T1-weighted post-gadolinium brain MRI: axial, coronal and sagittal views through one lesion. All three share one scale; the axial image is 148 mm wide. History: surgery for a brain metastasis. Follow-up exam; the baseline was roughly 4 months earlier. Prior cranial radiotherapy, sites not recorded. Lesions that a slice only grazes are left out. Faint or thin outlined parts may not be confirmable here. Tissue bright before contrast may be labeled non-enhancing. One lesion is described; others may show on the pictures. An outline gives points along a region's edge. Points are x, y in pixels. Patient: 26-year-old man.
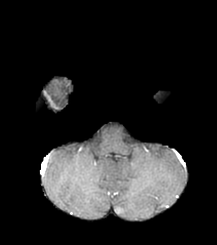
Axial: 7 × 6 mm, outline 116,206 123,207 124,213 115,214 114,209.
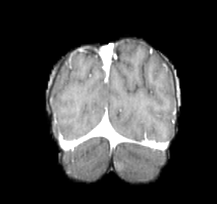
Coronal: 8 × 7 mm, faint, outline 116,162 124,163 124,168 121,172 115,169 114,163.
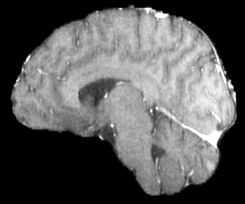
Sagittal: 7 × 6 mm, outline 207,162 214,162 214,169 210,172 206,166.
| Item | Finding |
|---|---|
| Lesion | enhancing lesion in the cerebellum near the midline |
| Size | 7 × 6 mm axial, 7 mm high, 0.14 mL |